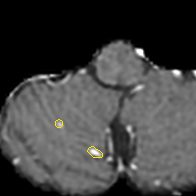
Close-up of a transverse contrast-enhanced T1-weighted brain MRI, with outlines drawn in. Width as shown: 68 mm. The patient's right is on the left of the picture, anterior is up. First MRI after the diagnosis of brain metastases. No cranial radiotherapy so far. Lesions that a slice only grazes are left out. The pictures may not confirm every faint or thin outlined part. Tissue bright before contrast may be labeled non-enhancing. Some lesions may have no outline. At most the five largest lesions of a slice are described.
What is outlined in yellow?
An enhancing lesion in the right cerebellar hemisphere measures 3 mm. There is a metastatic lesion in the right medial cerebellum, measuring 5 × 3 mm.